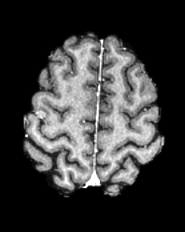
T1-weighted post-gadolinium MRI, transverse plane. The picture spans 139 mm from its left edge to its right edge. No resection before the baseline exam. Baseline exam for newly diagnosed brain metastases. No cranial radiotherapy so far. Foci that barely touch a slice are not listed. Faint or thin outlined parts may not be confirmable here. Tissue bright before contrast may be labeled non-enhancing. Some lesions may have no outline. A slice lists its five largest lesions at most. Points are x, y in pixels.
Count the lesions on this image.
One: 9 × 7 mm in the right frontal lobe.
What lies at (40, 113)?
An enhancing nodule in the right frontal lobe measures 9 × 7 mm.
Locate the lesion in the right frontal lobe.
(40, 113).